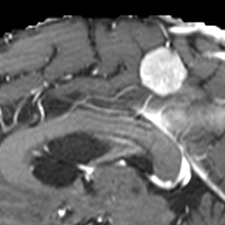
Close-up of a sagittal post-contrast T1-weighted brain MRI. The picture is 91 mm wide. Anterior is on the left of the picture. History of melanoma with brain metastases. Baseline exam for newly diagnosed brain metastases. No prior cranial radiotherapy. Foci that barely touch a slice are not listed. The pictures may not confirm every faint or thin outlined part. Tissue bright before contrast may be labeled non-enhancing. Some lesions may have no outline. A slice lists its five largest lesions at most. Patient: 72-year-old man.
Findings: In the left frontoparietal region there is an enhancing metastasis, 20 × 18 mm.
Impression: Metastatic lesion in the left frontoparietal region.